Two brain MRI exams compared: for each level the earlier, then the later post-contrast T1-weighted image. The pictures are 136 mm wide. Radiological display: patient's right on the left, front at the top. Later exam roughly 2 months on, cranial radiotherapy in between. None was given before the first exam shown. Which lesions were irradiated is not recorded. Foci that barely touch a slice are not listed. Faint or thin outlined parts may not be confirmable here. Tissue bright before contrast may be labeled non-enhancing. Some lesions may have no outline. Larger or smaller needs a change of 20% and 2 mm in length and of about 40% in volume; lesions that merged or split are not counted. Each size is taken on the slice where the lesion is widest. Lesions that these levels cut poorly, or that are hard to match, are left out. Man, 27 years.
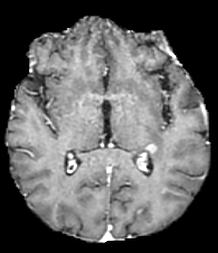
Level 1, earlier: lesion in the left cerebral hemisphere, 8 mm.
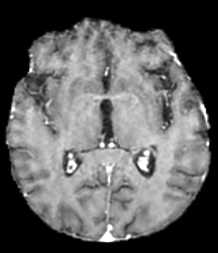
Level 1, later: the lesion in the left cerebral hemisphere has no outline now; it measured 8 mm.
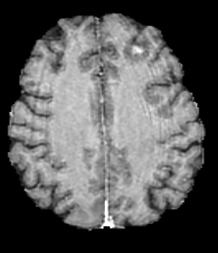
Level 2, earlier: lesion in the left frontal lobe, 8 mm.
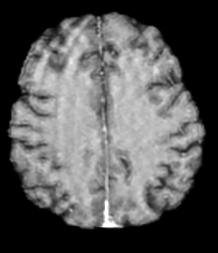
Level 2, later: the lesion in the left frontal lobe is no longer outlined (previously 8 mm).
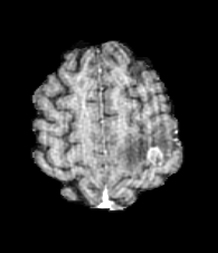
Level 3, earlier: lesion in the left frontoparietal region, 13 mm.
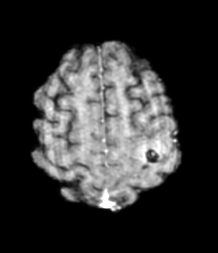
Level 3, later: the lesion in the left frontoparietal region is larger: 23 mm, previously 13 mm (volume 0.81 to 4.0 mL).
Among the lesions described: one larger and two no longer outlined.